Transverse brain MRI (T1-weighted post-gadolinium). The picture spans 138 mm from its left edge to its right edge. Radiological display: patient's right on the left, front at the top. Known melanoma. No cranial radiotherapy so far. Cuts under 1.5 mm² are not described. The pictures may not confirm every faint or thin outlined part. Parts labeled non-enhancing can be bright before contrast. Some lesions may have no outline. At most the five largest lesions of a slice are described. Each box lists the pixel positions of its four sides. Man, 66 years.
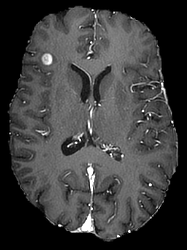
- A metastasis, 10 × 8 mm, lies in the right frontal lobe. Location in the picture: box left=42, top=54, right=53, bottom=67.